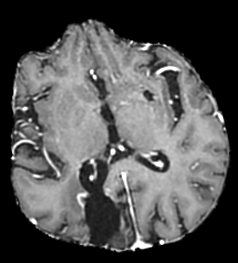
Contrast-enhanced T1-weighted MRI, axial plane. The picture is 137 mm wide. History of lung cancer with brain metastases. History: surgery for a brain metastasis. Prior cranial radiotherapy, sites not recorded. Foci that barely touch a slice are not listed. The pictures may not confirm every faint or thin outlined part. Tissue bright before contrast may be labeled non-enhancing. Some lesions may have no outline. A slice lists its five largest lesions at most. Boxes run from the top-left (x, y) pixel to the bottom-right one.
{"cavity": "in the right parieto-occipital region, 35 × 26 mm; box (80, 188) to (124, 248)", "lesion 1": "enhancing tissue at the cavity margin in the right parietal lobe, 22 × 13 mm in three parts; parts at box (75, 191) to (87, 208) and box (106, 188) to (111, 194) and box (111, 195) to (114, 199)"}